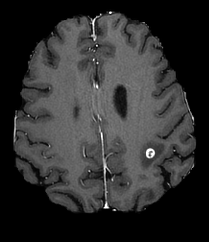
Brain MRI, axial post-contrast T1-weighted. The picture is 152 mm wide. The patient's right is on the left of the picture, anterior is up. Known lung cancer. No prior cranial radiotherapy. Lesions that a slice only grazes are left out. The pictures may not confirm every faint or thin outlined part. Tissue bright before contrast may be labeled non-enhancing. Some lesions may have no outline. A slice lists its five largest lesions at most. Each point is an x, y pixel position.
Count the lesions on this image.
One: 9 × 8 mm in the left frontoparietal region.
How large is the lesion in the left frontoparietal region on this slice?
About 9 × 8 mm.